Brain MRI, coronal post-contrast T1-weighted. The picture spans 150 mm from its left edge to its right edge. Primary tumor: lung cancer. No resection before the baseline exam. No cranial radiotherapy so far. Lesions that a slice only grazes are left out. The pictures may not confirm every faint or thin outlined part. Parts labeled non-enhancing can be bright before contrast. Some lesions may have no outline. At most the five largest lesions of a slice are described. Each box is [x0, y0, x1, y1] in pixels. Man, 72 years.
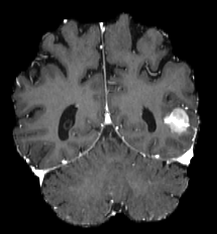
An enhancing metastasis in the left temporoparietal region measures 19 × 18 mm. Location in the picture: box [164, 108, 189, 135].